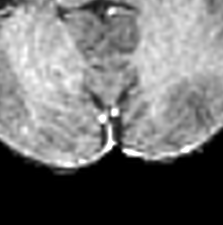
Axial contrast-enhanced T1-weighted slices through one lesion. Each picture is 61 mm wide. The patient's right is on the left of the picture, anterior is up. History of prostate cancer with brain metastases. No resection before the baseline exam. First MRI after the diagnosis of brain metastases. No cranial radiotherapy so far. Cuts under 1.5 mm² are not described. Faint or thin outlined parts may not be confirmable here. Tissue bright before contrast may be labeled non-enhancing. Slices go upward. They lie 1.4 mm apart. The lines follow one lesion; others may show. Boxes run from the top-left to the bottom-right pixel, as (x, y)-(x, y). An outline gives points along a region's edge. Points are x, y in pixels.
Slice 1: the lesion has no outline here.
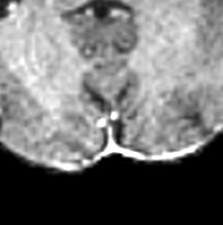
Slice 2: 4 mm, with a part labeled non-enhancing, box (53, 73)-(68, 83).
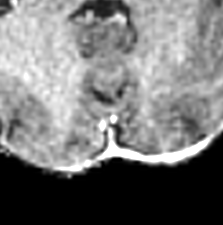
Slice 3: 10 × 3 mm in two parts, with a part labeled non-enhancing, parts at outline (47, 73) (59, 72) (67, 79) (53, 84) (52, 78) and outline (73, 81) (77, 81) (78, 82) (78, 89) (76, 89) (76, 86) (72, 83).
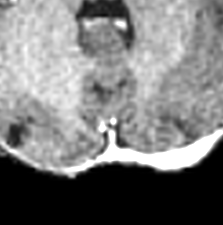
Slice 4: 10 × 4 mm in three parts, parts at outline (47, 73) (58, 73) (66, 78) (62, 81) (59, 76) (47, 76) and outline (67, 68) (71, 70) (71, 74) (70, 75) (66, 73) (66, 69) and outline (73, 81) (77, 81) (78, 82) (78, 89) (76, 89) (76, 86) (72, 83).
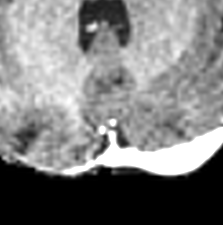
Slice 5: 11 × 6 mm, with a part labeled non-enhancing, outline (55, 65) (63, 68) (70, 68) (71, 71) (78, 76) (79, 81) (83, 84) (84, 89) (79, 93) (77, 99) (71, 98) (71, 92) (76, 87) (71, 83) (70, 77) (67, 74) (62, 73) (57, 76) (50, 74) (50, 69).
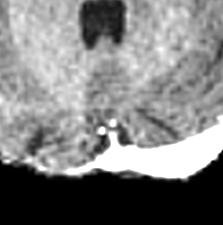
Slice 6: 11 × 6 mm, with a part labeled non-enhancing, outline (55, 65) (63, 65) (70, 68) (71, 71) (78, 76) (79, 82) (82, 86) (78, 89) (79, 95) (77, 99) (68, 98) (69, 93) (73, 91) (76, 87) (71, 83) (70, 77) (67, 74) (62, 73) (57, 76) (51, 75) (53, 66).
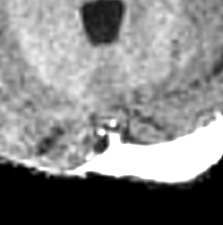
Slice 7: 8 × 4 mm, with a part labeled non-enhancing, outline (55, 65) (63, 68) (70, 68) (71, 71) (78, 76) (78, 83) (71, 83) (70, 77) (64, 73) (52, 76) (53, 66).
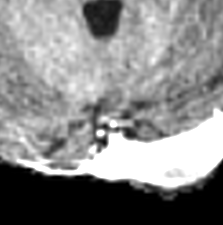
Slice 8: the lesion has no outline here.
- The images show a lesion in the right cerebellar hemisphere.
- Overall size: 11 × 6 mm axially, 8 mm craniocaudally; volume 0.13 mL.
- The part labeled non-enhancing makes up 100% of its volume.